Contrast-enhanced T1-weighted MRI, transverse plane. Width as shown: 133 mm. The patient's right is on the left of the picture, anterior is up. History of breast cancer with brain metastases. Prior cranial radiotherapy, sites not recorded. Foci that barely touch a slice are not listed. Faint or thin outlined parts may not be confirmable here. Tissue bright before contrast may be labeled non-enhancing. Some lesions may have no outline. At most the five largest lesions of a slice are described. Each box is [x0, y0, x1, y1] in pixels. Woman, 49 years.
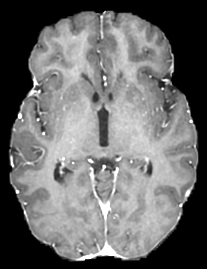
Findings: In the right frontal lobe there is a lesion, 2 mm. Its enhancement is faint at this level. Location in the picture: box [72, 36, 75, 39].
Impression: Lesion in the right frontal lobe.